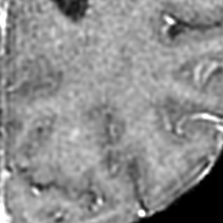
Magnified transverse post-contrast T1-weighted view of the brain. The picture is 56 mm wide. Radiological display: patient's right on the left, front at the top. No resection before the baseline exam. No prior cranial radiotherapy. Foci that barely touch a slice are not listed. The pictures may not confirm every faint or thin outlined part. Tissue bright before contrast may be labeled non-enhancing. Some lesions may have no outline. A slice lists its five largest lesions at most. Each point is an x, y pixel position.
There is a metastasis in the left parietal lobe, measuring 4 mm. Position: (75, 131).